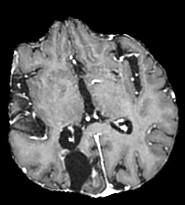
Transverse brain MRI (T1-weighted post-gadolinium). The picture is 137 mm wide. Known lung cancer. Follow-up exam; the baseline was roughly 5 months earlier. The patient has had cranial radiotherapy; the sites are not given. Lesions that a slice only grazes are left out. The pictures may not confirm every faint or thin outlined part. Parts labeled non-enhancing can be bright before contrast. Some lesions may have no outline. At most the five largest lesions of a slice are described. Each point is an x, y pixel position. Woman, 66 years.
- Postoperative cavity in the right parieto-occipital region, 36 × 26 mm. Position: (77, 166).
- Enhancing tissue at the cavity margin in the right parieto-occipital region measures 37 × 11 mm in two parts. In the picture: parts at (62, 154) and (94, 173).